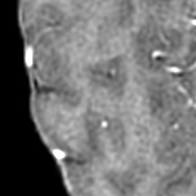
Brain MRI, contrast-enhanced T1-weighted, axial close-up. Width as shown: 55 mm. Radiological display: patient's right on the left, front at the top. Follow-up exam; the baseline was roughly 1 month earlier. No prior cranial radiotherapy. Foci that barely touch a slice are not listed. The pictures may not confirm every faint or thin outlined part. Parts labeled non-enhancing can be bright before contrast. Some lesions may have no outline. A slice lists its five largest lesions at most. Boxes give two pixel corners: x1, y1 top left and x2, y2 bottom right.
- A metastasis, 2 mm, lies in the right temporal lobe. In the picture: box x1=102 y1=122 x2=107 y2=129.